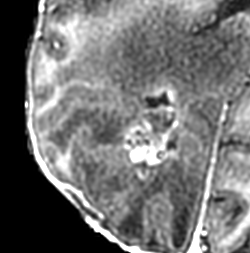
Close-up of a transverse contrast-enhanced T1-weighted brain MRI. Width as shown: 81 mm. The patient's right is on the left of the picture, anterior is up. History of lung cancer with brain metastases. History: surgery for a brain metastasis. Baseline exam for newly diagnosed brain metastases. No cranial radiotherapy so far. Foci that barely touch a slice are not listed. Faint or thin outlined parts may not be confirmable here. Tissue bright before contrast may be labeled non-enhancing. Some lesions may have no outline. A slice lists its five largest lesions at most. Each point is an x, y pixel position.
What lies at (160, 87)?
There is enhancement along the surgical cavity in the right parietal lobe, measuring 33 × 16 mm in three parts.